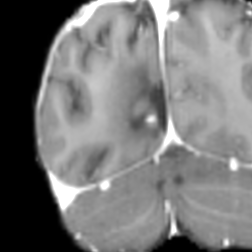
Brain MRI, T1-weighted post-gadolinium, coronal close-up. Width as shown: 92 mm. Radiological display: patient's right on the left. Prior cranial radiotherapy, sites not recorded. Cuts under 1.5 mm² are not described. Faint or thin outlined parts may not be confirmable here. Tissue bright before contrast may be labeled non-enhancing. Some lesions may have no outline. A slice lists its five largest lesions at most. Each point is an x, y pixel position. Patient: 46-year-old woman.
- There is a surgical cavity in the paramedian parieto-occipital region, 20 × 7 mm on this slice. Position: (158, 103).
- There is enhancing tissue at the cavity margin in the right occipital lobe, measuring 4 mm. Position: (151, 120).